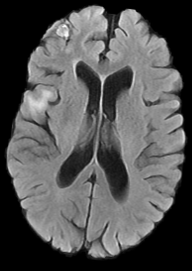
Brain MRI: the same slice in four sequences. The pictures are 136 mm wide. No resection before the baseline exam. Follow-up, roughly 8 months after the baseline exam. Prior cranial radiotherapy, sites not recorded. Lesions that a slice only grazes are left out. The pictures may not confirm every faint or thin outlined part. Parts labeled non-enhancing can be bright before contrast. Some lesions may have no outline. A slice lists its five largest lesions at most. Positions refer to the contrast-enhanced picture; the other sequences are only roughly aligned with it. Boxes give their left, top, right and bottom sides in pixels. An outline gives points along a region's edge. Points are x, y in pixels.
T2 FLAIR image.
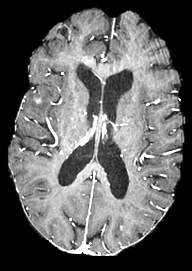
Post-contrast T1-weighted image.
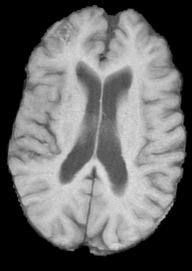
Pre-contrast T1-weighted image.
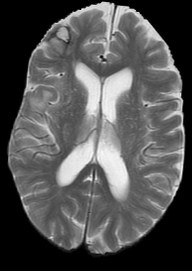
T2-weighted image.
{"lesions on this slice": 3, "lesion 1": "metastasis in the right frontotemporal region, 6 × 5 mm, edema 21 × 17 mm; outline (35, 97) (38, 98) (41, 98) (42, 99) (42, 102) (40, 104) (37, 104) (34, 100)", "lesion 2": "centrally non-enhancing metastasis in the right frontal lobe, 14 × 9 mm, rim-enhancing; outline (58, 25) (68, 25) (71, 29) (70, 41) (57, 32)", "lesion 3": "enhancing lesion in the left parieto-occipital region, 4 mm, no edema outlined; box left=120, top=226, right=123, bottom=231"}